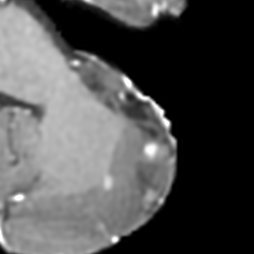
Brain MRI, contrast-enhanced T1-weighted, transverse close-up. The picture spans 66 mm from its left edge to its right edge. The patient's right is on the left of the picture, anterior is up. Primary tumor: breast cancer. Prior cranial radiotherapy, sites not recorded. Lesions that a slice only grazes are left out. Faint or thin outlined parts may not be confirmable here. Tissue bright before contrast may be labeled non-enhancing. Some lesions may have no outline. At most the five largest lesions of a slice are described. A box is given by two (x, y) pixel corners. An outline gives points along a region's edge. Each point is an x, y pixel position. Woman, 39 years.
There is an enhancing nodule in the left cerebellar hemisphere, measuring 4 mm. In the picture: box (104, 175)-(113, 189). An enhancing lesion, 6 × 5 mm, lies in the left cerebellar hemisphere. In the picture: outline (148, 142) (159, 143) (163, 155) (149, 161) (142, 152). An enhancing nodule in the left cerebellar hemisphere measures 2 mm. Position: box (147, 193)-(153, 201).